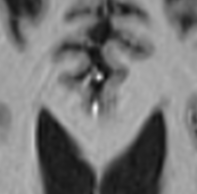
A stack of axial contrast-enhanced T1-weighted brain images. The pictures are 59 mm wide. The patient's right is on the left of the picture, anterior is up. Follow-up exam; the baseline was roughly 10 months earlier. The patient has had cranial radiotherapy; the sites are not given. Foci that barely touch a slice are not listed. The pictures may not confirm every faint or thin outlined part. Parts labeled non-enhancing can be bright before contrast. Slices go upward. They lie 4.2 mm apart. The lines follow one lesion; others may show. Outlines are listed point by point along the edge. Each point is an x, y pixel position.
Slice 1: the lesion has no outline here.
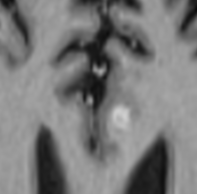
Slice 2: 7 × 6 mm, with a part labeled non-enhancing, outline 123,105 130,108 130,120 121,129 112,121 111,111.
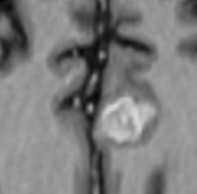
Slice 3: 21 × 14 mm, with a part labeled non-enhancing, outline 124,95 133,97 137,102 153,102 156,105 156,115 137,140 97,140 95,126 100,117 100,109.
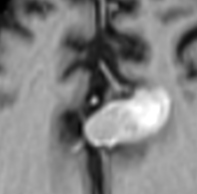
Slice 4: 29 × 16 mm, with a part labeled non-enhancing, outline 164,86 172,93 172,113 158,132 111,146 88,143 83,129 104,105 128,97 136,88.
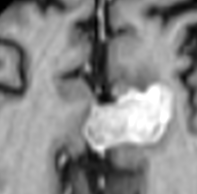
Slice 5: 30 × 19 mm, with a part labeled non-enhancing, outline 155,83 169,86 175,95 175,112 163,138 148,144 116,142 102,153 93,151 81,134 88,110 94,104 109,104 115,88 125,92.
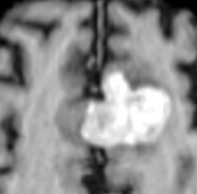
Slice 6: 31 × 24 mm, with a part labeled non-enhancing, outline 112,72 121,72 135,88 153,86 174,97 172,116 155,142 114,142 108,147 79,139 76,129 83,110 91,100 104,98 102,82.
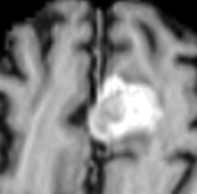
Slice 7: 25 × 20 mm, with a part labeled non-enhancing, outline 114,76 132,86 152,87 165,98 168,114 159,128 106,140 88,132 88,110 102,82.
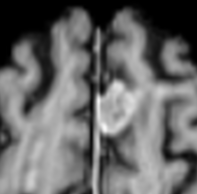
Slice 8: 15 × 12 mm, outline 116,83 135,98 135,113 122,128 110,133 102,131 97,101.
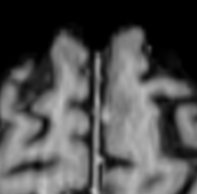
Slice 9: the lesion has no outline here.
- The images show a metastasis in the left frontal lobe.
- It measures 31 × 24 mm in the axial plane and 31 mm in total height, with a volume of 7.4 mL.
- The part labeled non-enhancing makes up 64% of its volume.